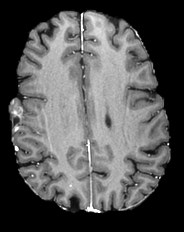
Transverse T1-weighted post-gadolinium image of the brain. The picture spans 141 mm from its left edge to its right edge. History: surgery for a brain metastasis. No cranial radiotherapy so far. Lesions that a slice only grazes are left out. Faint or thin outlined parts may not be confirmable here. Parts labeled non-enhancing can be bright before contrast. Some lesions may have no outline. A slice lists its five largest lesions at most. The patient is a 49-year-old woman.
Findings: A resection cavity of 12 × 10 mm lies in the right frontoparietal region. Enhancement along the surgical cavity, 4 mm, lies in the right frontoparietal region. In the right parietal lobe there is an enhancing metastasis, 2 mm.
Impression: Enhancing lesion in the right parietal lobe.